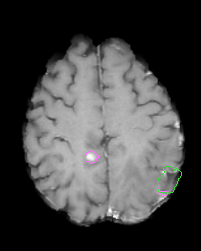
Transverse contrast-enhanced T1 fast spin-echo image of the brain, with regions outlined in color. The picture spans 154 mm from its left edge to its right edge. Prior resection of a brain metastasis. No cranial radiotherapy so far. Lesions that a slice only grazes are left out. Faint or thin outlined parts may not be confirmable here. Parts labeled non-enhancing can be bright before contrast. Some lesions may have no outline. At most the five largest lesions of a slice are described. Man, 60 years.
Magenta: tumor; green: surgical cavity.
Postoperative cavity in the left parietal lobe, 23 × 17 mm. In the right parietal lobe there is an enhancing metastasis, 10 × 9 mm. In the left parieto-occipital region there is enhancing tissue at the cavity margin, 8 × 4 mm. It barely stands out from the surrounding brain here.